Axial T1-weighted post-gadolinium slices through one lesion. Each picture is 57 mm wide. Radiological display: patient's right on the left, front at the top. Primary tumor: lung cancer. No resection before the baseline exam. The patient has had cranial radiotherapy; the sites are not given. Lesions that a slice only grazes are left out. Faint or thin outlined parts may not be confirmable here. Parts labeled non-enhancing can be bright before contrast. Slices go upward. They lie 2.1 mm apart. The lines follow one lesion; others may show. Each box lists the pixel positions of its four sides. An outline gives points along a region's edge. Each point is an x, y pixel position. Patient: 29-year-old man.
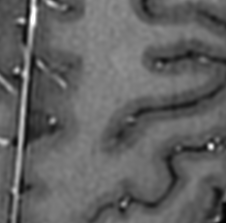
Slice 1: the lesion has no outline here.
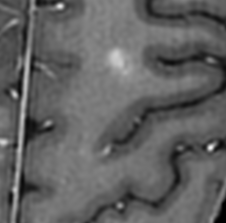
Slice 2: 7 × 6 mm, outline (112, 48) (126, 51) (131, 59) (127, 75) (107, 66) (106, 55).
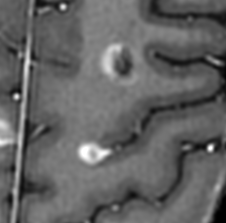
Slice 3: 12 × 10 mm, with a non-enhancing core, outline (111, 42) (136, 49) (135, 84) (122, 86) (102, 72) (101, 50).
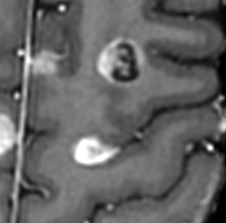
Slice 4: 13 × 12 mm, with a non-enhancing core, outline (114, 37) (129, 37) (142, 50) (142, 79) (133, 87) (110, 83) (95, 69) (102, 47).
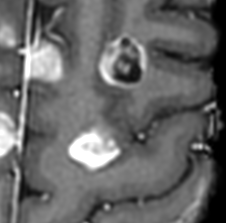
Slice 5: 14 × 14 mm, with a non-enhancing core, outline (122, 35) (148, 51) (148, 75) (138, 89) (111, 89) (95, 69) (102, 50).
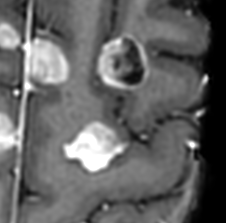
Slice 6: 15 × 14 mm, with a non-enhancing core, outline (114, 38) (134, 38) (144, 48) (150, 80) (140, 91) (108, 88) (96, 75) (102, 45).
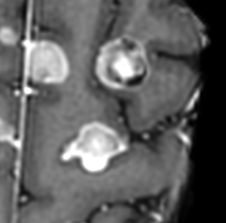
Slice 7: 15 × 15 mm, with a non-enhancing core, outline (118, 38) (124, 43) (131, 38) (142, 42) (150, 63) (147, 84) (130, 94) (123, 88) (106, 88) (96, 78) (96, 57) (102, 45).
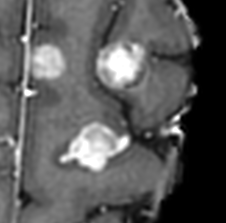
Slice 8: 14 × 13 mm, outline (118, 42) (138, 43) (147, 51) (150, 74) (134, 91) (108, 88) (96, 75) (97, 55).
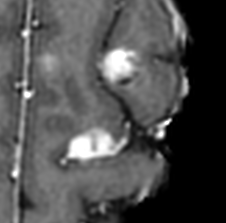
Slice 9: 11 × 10 mm, outline (118, 46) (137, 49) (140, 54) (136, 62) (138, 75) (127, 85) (108, 82) (99, 67) (108, 50).
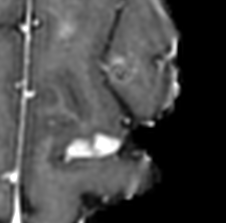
Slice 10: 4 mm, box left=111, top=55, right=127, bottom=66.
The images show an enhancing lesion in the left frontal lobe. Overall size: 15 × 15 mm axially, 19 mm craniocaudally; volume 1.8 mL. About 26% of the lesion does not enhance.